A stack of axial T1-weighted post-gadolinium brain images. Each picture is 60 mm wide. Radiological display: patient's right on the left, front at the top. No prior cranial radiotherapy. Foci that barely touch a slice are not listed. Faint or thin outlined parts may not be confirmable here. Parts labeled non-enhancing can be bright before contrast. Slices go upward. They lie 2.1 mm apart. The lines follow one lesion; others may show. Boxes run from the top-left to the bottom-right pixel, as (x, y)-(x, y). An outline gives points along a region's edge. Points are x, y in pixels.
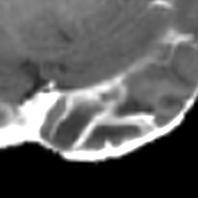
Slice 1: the lesion has no outline here.
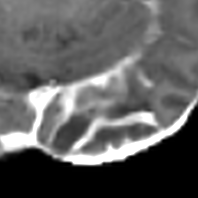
Slice 2: 4 mm, faint, box (122, 141)-(132, 148).
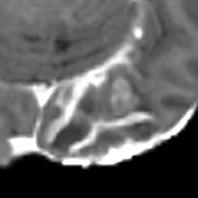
Slice 3: 10 × 4 mm, outline (126, 146) (134, 147) (125, 157) (120, 158) (118, 162) (105, 161) (106, 155) (111, 155) (114, 151).
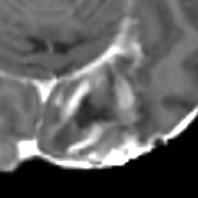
Slice 4: 20 mm from end to end in two parts, parts at outline (134, 129) (137, 147) (124, 162) (121, 164) (87, 162) (86, 152) (88, 149) (86, 146) (98, 135) (94, 147) (102, 146) (108, 150) (118, 144) (122, 132) (130, 132) and outline (134, 119) (134, 125) (129, 125).
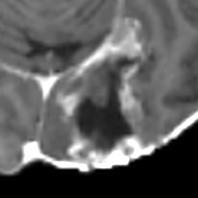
Slice 5: 23 mm from end to end in two parts, parts at outline (73, 128) (79, 128) (82, 135) (81, 140) (73, 145) (72, 141) (68, 138) (72, 133) and outline (135, 133) (142, 143) (137, 148) (126, 150) (124, 162) (113, 164) (108, 169) (97, 169) (86, 161) (87, 150) (91, 150) (93, 157) (96, 157) (98, 151) (110, 150) (127, 134).
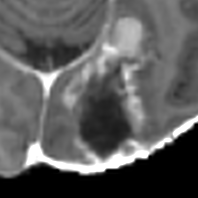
Slice 6: 19 mm from end to end in two parts, parts at outline (75, 135) (79, 135) (81, 139) (87, 143) (89, 148) (96, 152) (100, 162) (107, 162) (112, 155) (116, 155) (120, 152) (121, 156) (118, 162) (111, 164) (91, 164) (88, 159) (75, 147) and outline (134, 141) (137, 143) (136, 146) (132, 145).
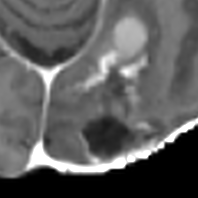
Slice 7: 4 mm, box (86, 152)-(96, 162).
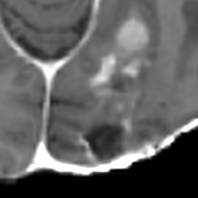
Slice 8: the lesion has no outline here.
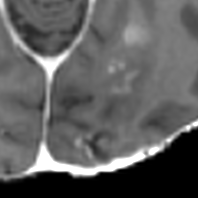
Slice 9: the lesion has no outline here.
Findings: There is enhancing tissue at the cavity margin on the left. It extends over 23 mm in the axial plane and 15 mm in height; volume 0.57 mL.